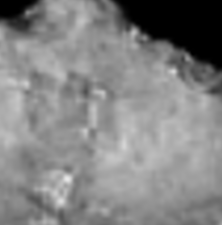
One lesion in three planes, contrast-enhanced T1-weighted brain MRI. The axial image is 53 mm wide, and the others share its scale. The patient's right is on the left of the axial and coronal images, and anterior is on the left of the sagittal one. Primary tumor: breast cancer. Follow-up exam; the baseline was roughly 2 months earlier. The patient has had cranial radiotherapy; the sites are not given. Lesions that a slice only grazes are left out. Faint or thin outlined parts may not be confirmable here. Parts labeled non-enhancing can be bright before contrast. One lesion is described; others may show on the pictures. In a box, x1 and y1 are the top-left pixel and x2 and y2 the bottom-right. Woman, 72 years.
Axial: 6 × 3 mm, faint, box x1=87 y1=102 x2=97 y2=129.
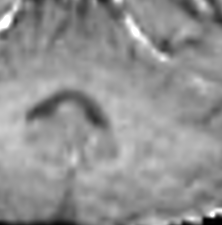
Coronal: 4 mm, faint, box x1=87 y1=132 x2=97 y2=147.
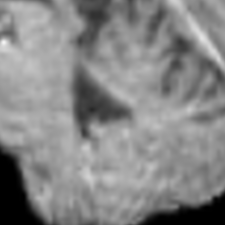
Sagittal: 8 × 4 mm, faint, box x1=102 y1=129 x2=129 y2=150.
There is an enhancing lesion in the cerebellum near the midline. It measures 6 × 3 mm in the axial plane and 5 mm in total height, with a volume of 0.03 mL.